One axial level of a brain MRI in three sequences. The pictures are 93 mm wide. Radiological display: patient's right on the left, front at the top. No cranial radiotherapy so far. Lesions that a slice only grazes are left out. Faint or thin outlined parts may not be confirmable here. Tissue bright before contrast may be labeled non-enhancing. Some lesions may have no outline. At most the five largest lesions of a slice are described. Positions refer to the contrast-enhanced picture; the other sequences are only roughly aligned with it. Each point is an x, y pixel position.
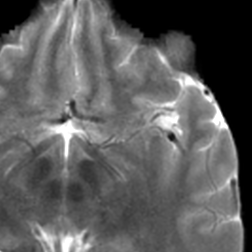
T2-weighted image.
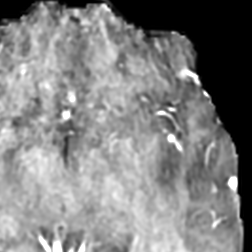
Post-contrast T1-weighted image.
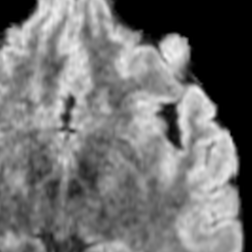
T2 FLAIR image.
{"lesion 1": "faint lesion in the left frontal lobe, 10 × 7 mm; (136, 65)"}